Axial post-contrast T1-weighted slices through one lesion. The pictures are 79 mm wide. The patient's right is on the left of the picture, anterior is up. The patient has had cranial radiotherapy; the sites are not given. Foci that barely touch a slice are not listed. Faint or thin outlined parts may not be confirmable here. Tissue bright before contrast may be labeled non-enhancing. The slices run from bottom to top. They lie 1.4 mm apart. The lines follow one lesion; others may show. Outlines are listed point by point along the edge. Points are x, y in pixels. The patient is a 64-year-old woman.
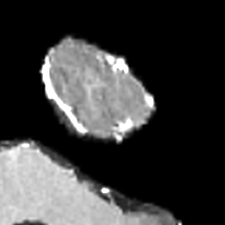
Slice 1: the lesion has no outline here.
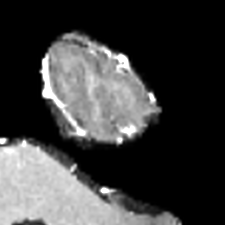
Slice 2: 7 × 4 mm, faint, outline 144,110 153,111 149,115 146,115 143,119 142,124 139,124 138,114.
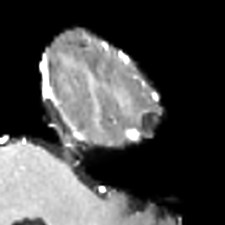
Slice 3: 7 × 5 mm, faint, outline 140,110 153,111 146,113 142,118 142,126 138,126 136,123 136,113.
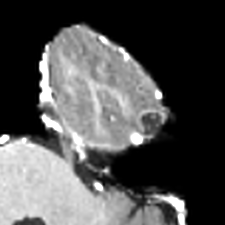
Slice 4: 11 mm long and up to 3 mm thick, faint, outline 146,106 154,106 158,110 162,111 164,113 164,123 162,123 162,116 157,113 150,113 147,115 144,115 142,118 142,121 144,124 144,131 140,131 138,129 138,114.
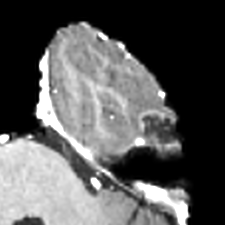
Slice 5: 18 mm from end to end in two parts, parts at outline 144,110 160,110 172,114 176,119 176,125 170,124 168,119 162,120 156,115 146,115 143,120 144,131 140,131 138,129 138,114 and outline 154,134 158,139 158,142 161,145 174,144 177,142 178,146 175,150 163,150 160,146 156,146 154,144.
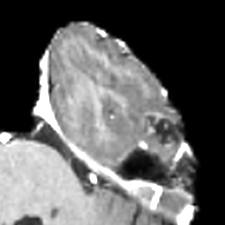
Slice 6: 11 mm from end to end in three parts, parts at outline 150,110 156,110 159,112 166,112 173,120 160,119 158,121 158,124 154,124 154,121 156,119 156,117 154,115 147,115 145,114 and outline 148,120 150,120 150,124 155,129 154,134 150,134 148,132 and outline 164,125 168,125 168,130 164,130.
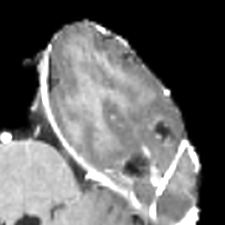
Slice 7: 13 mm from end to end in two parts, faint, parts at outline 156,114 164,115 168,119 168,126 159,125 154,131 150,129 150,119 and outline 155,132 161,132 162,133 162,137 164,139 170,136 170,138 174,141 174,145 173,146 162,146 160,145 158,143 158,140 156,138.
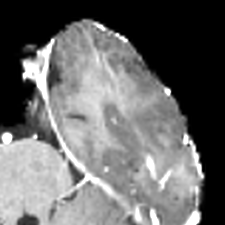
Slice 8: 9 × 7 mm, faint, outline 158,120 168,121 170,130 174,133 174,140 170,144 159,144 156,140 154,125.
There is enhancement along the surgical cavity over the left temporal region. It extends over 18 mm in the axial plane and 9 mm in height; volume 0.28 mL.